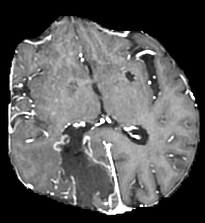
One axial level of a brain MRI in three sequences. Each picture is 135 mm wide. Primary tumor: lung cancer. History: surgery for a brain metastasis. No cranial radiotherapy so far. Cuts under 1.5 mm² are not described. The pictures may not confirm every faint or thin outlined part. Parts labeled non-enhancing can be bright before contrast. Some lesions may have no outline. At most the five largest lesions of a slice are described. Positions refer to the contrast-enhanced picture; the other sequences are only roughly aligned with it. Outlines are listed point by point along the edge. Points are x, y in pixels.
Contrast-enhanced T1-weighted image.
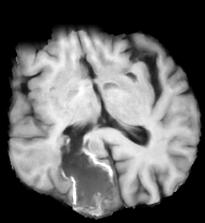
Unenhanced T1-weighted image.
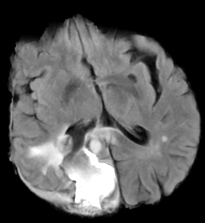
T2 FLAIR image.
A resection cavity of 54 × 33 mm lies in the right parieto-occipital region. T2/FLAIR-bright signal of 32 × 28 mm, edema or treatment change, borders it. Position: outline (63, 138) (69, 138) (68, 143) (84, 144) (89, 140) (90, 151) (99, 161) (110, 165) (114, 192) (105, 209) (82, 210) (72, 201) (71, 184) (61, 171) (61, 150) (56, 148) (64, 143). Enhancing tissue at the cavity margin in the right frontoparietal region measures 12 mm long and up to 3 mm thick. It lies within the bright signal around the cavity. Location in the picture: outline (63, 135) (66, 136) (66, 138) (65, 138) (63, 141) (65, 144) (64, 145) (62, 144) (59, 144) (56, 147) (58, 148) (61, 148) (61, 152) (57, 152) (55, 151) (55, 150) (53, 148) (52, 148) (52, 145) (53, 143) (55, 142) (55, 141) (59, 140). Enhancement along the surgical cavity in the right cerebral hemisphere measures 13 mm long and up to 4 mm thick. Bright T2/FLAIR signal (edema or treatment change) of 22 × 16 mm surrounds it. In the picture: outline (85, 135) (89, 135) (91, 138) (91, 148) (93, 153) (90, 152) (87, 144) (89, 141) (88, 140) (85, 144) (82, 143) (82, 139).